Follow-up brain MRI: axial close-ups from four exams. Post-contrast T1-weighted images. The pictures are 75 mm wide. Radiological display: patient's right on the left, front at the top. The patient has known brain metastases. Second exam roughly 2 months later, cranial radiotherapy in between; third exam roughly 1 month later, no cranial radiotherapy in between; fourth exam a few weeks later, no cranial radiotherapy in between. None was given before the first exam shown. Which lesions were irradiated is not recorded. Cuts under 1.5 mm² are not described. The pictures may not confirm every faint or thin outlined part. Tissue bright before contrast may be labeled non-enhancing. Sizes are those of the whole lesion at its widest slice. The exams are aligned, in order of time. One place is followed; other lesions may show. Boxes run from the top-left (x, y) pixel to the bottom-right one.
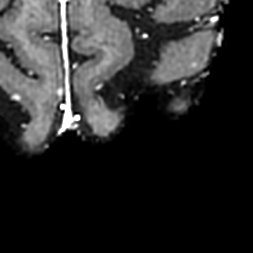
First exam: 2 mm, 0.005 mL, box (192, 63) to (198, 68).
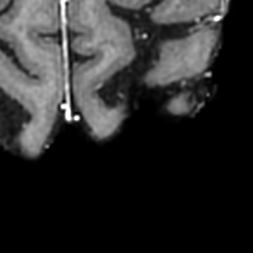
Second exam: no lesion outlined at this place.
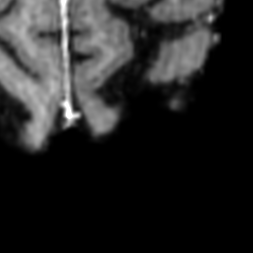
Third exam: no lesion outlined at this place.
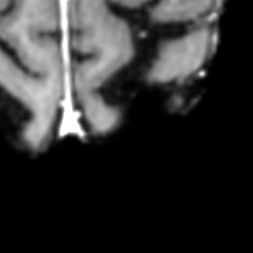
Fourth exam: no lesion outlined at this place.
- A metastasis in the left frontoparietal region is followed.
- On the second exam, it is not outlined any more (2 mm before).
- On the third exam, it still has no outline.
- On the fourth exam, it still has no outline.